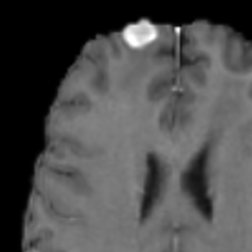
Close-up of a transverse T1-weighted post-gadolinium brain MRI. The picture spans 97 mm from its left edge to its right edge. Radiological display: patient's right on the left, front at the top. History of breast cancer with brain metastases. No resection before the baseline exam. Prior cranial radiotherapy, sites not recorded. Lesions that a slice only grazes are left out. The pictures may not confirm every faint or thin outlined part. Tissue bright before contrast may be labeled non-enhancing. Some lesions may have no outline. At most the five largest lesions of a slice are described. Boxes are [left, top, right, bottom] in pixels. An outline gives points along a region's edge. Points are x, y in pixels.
There is an enhancing metastasis in the right frontal lobe, measuring 15 × 12 mm. In the picture: outline 142,19 159,27 160,37 142,51 132,51 123,42 121,33 124,27 134,25. There is a poorly enhancing lesion in the left frontal lobe, measuring 4 mm. Position: box [227, 89, 237, 98].